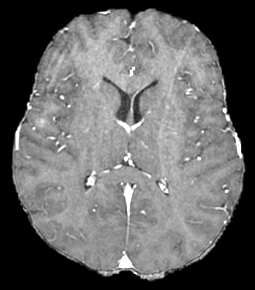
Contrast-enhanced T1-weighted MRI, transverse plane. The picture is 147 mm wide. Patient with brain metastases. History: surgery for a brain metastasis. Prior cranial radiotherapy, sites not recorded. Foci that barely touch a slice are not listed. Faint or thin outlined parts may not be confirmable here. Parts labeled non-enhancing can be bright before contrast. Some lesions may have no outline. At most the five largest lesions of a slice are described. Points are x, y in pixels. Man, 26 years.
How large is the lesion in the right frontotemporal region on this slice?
About 7 × 6 mm.
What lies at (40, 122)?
An enhancing metastasis, 7 × 6 mm, lies in the right frontotemporal region.